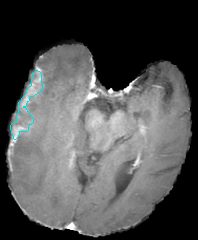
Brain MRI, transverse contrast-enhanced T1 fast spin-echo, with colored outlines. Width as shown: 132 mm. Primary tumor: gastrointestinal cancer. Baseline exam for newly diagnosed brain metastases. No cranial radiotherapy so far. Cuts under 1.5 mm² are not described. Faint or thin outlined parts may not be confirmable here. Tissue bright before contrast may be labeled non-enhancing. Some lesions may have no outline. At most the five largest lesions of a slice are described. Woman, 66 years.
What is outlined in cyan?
There is a surgical cavity in the right temporal lobe, 48 × 13 mm on this slice.